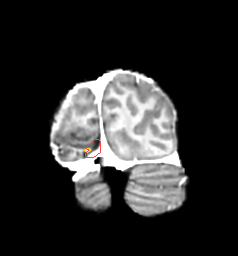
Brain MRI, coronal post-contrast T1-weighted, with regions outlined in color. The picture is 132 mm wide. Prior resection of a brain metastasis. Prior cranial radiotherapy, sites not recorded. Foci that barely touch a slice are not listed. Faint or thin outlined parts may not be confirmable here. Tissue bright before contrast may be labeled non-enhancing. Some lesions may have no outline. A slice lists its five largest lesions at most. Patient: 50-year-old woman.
Yellow: tumor; red: surgical cavity.
{"cavity": "near the tentorium on the right, 12 × 8 mm", "lesion 1": "enhancement along the surgical cavity near the tentorium on the right, 3 mm"}